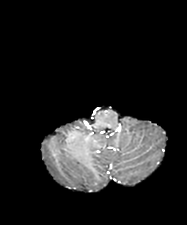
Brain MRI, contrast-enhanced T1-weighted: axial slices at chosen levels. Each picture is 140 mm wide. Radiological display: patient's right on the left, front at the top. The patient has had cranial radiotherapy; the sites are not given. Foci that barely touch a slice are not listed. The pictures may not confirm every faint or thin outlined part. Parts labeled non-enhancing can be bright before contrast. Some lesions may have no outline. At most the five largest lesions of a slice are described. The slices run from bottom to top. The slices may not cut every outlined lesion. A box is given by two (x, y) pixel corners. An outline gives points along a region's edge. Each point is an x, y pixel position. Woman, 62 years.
Slice 1: No metastasis is outlined at this level.
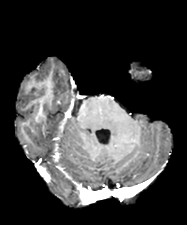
Slice 2: No metastasis is outlined at this level.
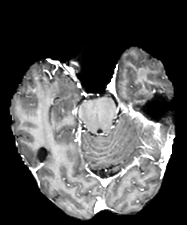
Slice 3: Enhancement along the surgical cavity in the right temporal lobe, 9 × 3 mm; surgical cavity in the right temporal lobe, 12 × 11 mm.
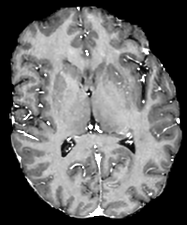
Slice 4: No metastasis recorded here.
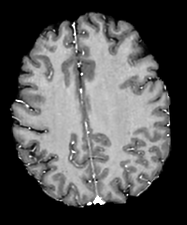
Slice 5: Metastasis in the left parietal lobe, 4 mm.
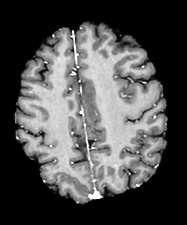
Slice 6: Faint lesion in the left parietal lobe, 3 mm, box (114, 163)-(117, 167).
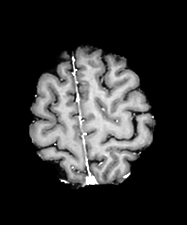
Slice 7: No lesion marked on this slice.
Two metastases are outlined on this exam, with a total volume of 0.02 mL. The largest by volume, 4 mm, is in the left parietal lobe. Surgical cavity in the right temporal lobe, 13 × 11 mm, with 0.21 mL of enhancing tissue at its margin.